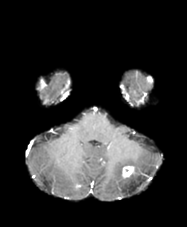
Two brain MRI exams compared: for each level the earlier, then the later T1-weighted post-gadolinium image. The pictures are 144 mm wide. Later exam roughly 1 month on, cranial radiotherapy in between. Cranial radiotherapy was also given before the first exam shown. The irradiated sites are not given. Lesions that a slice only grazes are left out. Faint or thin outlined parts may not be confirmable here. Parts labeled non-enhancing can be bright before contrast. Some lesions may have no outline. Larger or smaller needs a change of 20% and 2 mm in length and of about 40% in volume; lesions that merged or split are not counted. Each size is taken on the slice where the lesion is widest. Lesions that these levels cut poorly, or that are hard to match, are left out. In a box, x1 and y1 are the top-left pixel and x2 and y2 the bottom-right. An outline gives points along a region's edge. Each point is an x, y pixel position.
Level 1, earlier: lesion in the left cerebellar hemisphere, 13 mm, outline 123,167 135,167 133,174 127,179 122,179 121,177; lesion in the left medial cerebellum, 3 mm, faint, box x1=102 y1=161 x2=106 y2=164.
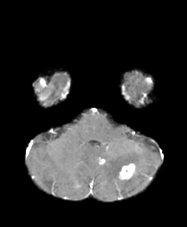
Level 1, later: the lesion in the left cerebellar hemisphere is larger: 17 mm, previously 13 mm (volume 0.45 to 0.78 mL), outline 130,163 136,164 136,171 132,178 129,180 124,180 123,181 119,178 119,172 121,170 121,168; the lesion in the left medial cerebellum has grown from 3 to 7 mm, outline 101,158 105,158 107,162 103,165 99,165 98,160.
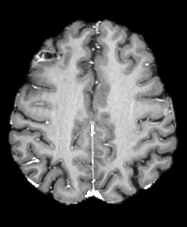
Level 2, earlier: enhancement along the surgical cavity in the right frontal lobe, 19 mm; lesion in the left frontoparietal region, 7 mm, faint.
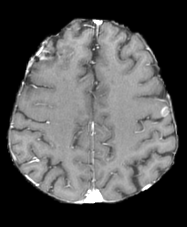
Level 2, later: the enhancing tissue at the cavity margin in the right frontal lobe measures 18 mm against 19 mm before (volume 0.74 to 0.73 mL); the lesion in the left frontoparietal region increased from 7 to 9 mm.
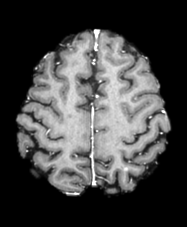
Level 3, earlier: lesion in the left parietal lobe, 4 mm, box x1=123 y1=168 x2=129 y2=172.
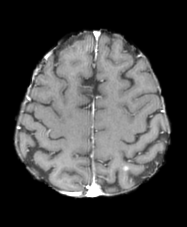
Level 3, later: the lesion in the left parietal lobe measures 5 mm against 4 mm before (volume 0.03 to 0.06 mL), outline 124,166 129,166 129,169 127,171 123,171 122,168.
- Among the lesions described: three larger.